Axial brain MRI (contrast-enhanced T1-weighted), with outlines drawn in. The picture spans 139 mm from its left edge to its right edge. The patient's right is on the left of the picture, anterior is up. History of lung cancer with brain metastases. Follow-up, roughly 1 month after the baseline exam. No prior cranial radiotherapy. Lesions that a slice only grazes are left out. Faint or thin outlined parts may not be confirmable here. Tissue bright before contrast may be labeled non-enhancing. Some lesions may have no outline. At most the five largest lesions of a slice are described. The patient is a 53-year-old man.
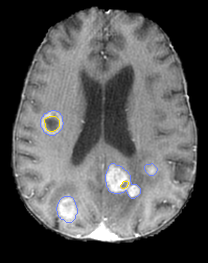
Blue: tumor; yellow: non-enhancing core.
Findings: This slice shows four metastases. In the right cerebral hemisphere there is a metastatic lesion, 17 × 15 mm. It enhances as a rim around a non-enhancing center. An enhancing metastasis, 17 × 13 mm, lies in the right parietal lobe. An enhancing mass in the left frontoparietal region measures 28 × 18 mm. It is partly non-enhancing. In the left frontoparietal region there is a metastatic lesion, 8 × 8 mm.